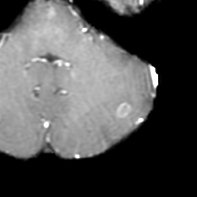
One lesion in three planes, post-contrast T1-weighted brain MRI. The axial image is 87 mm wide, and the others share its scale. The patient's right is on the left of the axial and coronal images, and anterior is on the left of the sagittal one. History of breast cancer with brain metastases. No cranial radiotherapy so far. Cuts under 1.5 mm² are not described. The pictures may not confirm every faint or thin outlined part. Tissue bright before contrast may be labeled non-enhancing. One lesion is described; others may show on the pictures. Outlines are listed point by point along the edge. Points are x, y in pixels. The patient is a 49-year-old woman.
Axial: 9 × 8 mm, faint, outline (123, 101) (127, 101) (134, 111) (119, 119) (115, 116) (115, 109).
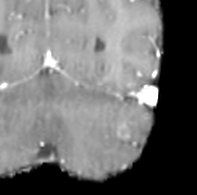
Coronal: 9 × 8 mm, faint, outline (124, 121) (132, 130) (131, 140) (125, 142) (115, 135) (115, 127).
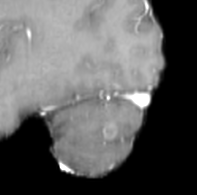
Sagittal: 10 × 8 mm, faint, outline (113, 121) (117, 124) (118, 133) (116, 139) (110, 142) (104, 140) (101, 128) (105, 123).
{"lesion": "metastasis in the left cerebellar hemisphere", "size": "9 × 8 mm axial, 9 mm high, 0.23 mL"}